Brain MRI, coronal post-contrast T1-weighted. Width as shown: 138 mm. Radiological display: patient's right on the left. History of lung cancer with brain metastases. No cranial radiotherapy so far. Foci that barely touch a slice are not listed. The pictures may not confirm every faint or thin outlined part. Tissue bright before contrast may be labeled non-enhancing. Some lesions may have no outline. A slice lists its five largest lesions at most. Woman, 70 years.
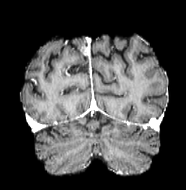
An enhancing lesion, 7 × 5 mm, lies in the right parieto-occipital region.